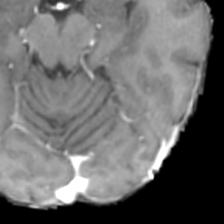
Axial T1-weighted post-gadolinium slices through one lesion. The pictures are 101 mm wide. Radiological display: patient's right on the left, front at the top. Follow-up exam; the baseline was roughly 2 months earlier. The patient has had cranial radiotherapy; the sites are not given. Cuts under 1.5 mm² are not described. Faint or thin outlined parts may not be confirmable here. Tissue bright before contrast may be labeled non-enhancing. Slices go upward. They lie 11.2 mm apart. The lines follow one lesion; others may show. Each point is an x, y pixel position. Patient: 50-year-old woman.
Slice 1: the lesion has no outline here.
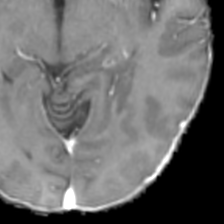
Slice 2: 58 mm from end to end in two parts, parts at (125, 199) and (167, 157).
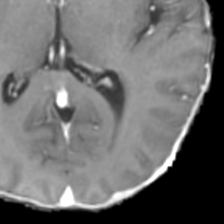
Slice 3: 57 mm long and up to 4 mm thick, (119, 196).
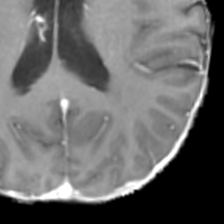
Slice 4: 65 mm long and up to 5 mm thick, (129, 187).
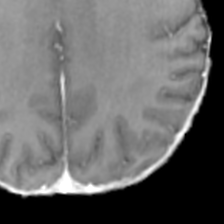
Slice 5: 76 mm long and up to 4 mm thick, (126, 181).
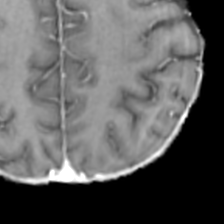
Slice 6: 71 mm from end to end in two parts, parts at (97, 177) and (199, 80).
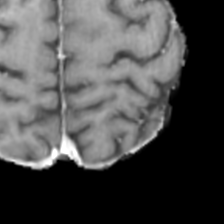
Slice 7: 39 mm from end to end in three parts, parts at (100, 165) and (154, 135) and (162, 125).
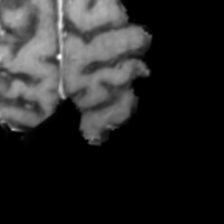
Slice 8: the lesion has no outline here.
Findings: The images show a sheet-like enhancing lesion over the left cerebral hemisphere. It extends over 76 mm in the axial plane and 68 mm in height; volume 9.5 mL.